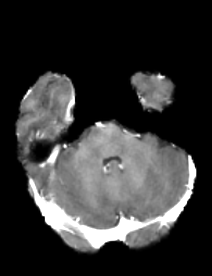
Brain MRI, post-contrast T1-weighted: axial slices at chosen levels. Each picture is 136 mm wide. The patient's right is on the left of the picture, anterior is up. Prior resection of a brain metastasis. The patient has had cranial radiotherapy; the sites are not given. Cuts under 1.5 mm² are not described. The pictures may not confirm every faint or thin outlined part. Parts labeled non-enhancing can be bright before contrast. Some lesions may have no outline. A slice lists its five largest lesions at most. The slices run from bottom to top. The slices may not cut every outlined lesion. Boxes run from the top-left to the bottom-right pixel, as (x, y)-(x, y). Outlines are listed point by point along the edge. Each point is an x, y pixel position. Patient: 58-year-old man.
Slice 1: No lesion marked on this slice.
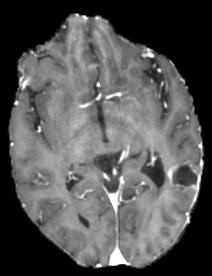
Slice 2: Enhancement along the surgical cavity in the left temporal lobe, 24 mm long and up to 5 mm thick; surgical cavity in the left temporal lobe, 17 × 17 mm.
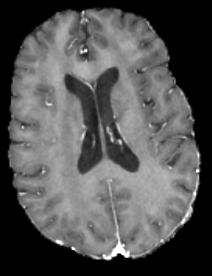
Slice 3: No metastasis recorded here.
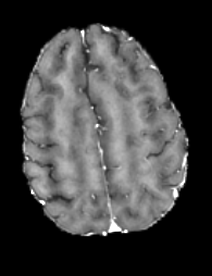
Slice 4: No metastasis recorded here.
Surgical cavity in the left temporal lobe, 20 × 16 mm, with 1.9 mL of enhancing tissue at its margin.